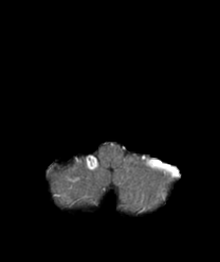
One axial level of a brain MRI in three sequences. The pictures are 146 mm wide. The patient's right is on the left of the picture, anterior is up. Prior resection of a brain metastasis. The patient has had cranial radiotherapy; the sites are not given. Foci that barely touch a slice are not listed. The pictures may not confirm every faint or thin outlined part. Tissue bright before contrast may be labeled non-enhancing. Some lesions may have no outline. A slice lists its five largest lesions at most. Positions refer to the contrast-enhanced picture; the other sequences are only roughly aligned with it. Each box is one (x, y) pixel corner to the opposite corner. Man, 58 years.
Post-contrast T1-weighted image.
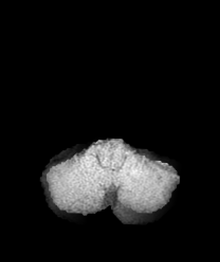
Unenhanced T1-weighted image.
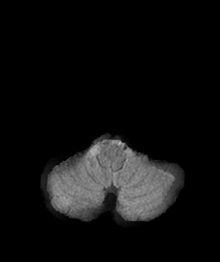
T2 FLAIR image.
There is an enhancing nodule in the right cerebellar hemisphere, measuring 11 × 9 mm. No surrounding edema is seen on this slice. Location in the picture: box (86, 154) to (98, 170).